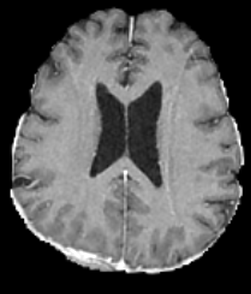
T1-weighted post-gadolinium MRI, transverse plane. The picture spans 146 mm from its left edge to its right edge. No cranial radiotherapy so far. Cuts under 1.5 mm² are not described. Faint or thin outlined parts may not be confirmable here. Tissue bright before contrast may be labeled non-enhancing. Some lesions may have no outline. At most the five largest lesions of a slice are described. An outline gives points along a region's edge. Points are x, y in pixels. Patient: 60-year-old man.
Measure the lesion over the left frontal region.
About 16 mm long and up to 3 mm thick.
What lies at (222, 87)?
Over the left frontal region there is a plaque-like enhancing deposit, 16 mm long and up to 3 mm thick.
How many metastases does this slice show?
Three: 138 mm from end to end in four parts on both sides of the midline, 16 mm long and up to 3 mm thick over the left frontal region and 27 mm long and up to 3 mm thick over the left frontoparietal region.